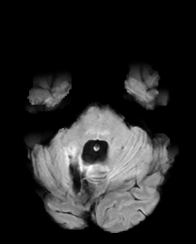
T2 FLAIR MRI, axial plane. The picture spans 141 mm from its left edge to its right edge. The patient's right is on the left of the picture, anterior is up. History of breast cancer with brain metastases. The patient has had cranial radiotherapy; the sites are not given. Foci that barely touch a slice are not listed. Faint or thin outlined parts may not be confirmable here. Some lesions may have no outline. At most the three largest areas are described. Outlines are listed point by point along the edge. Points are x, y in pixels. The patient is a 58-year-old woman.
The surgical cavity in the right posterior fossa is bordered by 38 × 19 mm of bright signal, edema or treatment change. Extent of the bright signal: outline (78, 156) (82, 158) (83, 162) (86, 165) (102, 165) (108, 166) (111, 168) (114, 166) (121, 166) (124, 169) (126, 177) (119, 180) (108, 181) (107, 180) (107, 174) (105, 172) (99, 171) (97, 173) (98, 176) (96, 178) (95, 180) (96, 182) (94, 182) (86, 178) (83, 166) (82, 165) (80, 166) (78, 164). A further patch of bright signal, 20 × 9 mm, borders the same cavity. Extent of the bright signal: outline (72, 144) (75, 144) (78, 147) (78, 153) (76, 157) (72, 157) (69, 154) (68, 156) (69, 166) (67, 170) (65, 168) (65, 151) (67, 147). A further patch of bright signal, 7 × 4 mm, borders the same cavity. Extent of the bright signal: outline (67, 175) (69, 179) (67, 185) (64, 185) (64, 176).